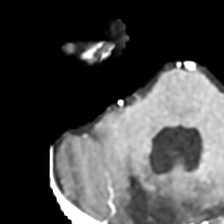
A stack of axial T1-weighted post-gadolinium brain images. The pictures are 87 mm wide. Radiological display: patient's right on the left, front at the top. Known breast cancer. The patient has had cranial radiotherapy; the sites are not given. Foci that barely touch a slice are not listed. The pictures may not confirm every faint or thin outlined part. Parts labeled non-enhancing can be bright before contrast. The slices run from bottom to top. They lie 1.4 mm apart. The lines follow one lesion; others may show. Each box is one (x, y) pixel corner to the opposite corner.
Slice 1: the lesion has no outline here.
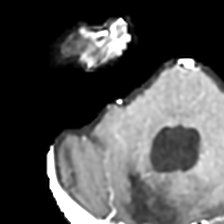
Slice 2: 4 mm, faint, box (142, 172) to (151, 178).
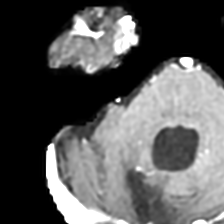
Slice 3: 8 × 3 mm in two parts, parts at box (135, 165) to (143, 171) and box (146, 171) to (154, 176).
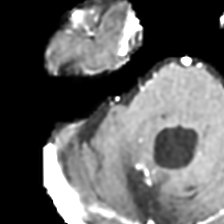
Slice 4: 5 mm, box (134, 163) to (145, 171).
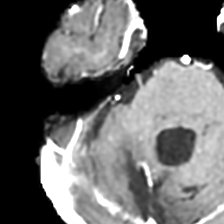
Slice 5: 5 mm, box (136, 161) to (148, 168).
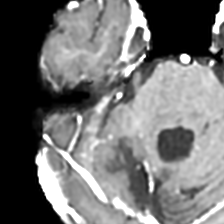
Slice 6: 6 × 3 mm in two parts, parts at box (143, 159) to (149, 170) and box (153, 167) to (156, 171).
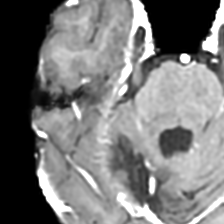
Slice 7: 6 × 3 mm, faint, box (143, 160) to (156, 171).
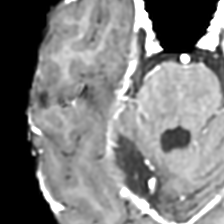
Slice 8: 6 × 3 mm, box (144, 158) to (156, 171).
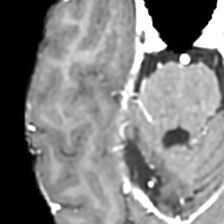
Slice 9: 4 mm, faint, box (147, 163) to (156, 170).
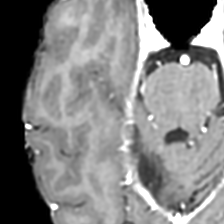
Slice 10: the lesion has no outline here.
{"lesion": "enhancement along the surgical cavity in the right cerebellar hemisphere", "size": "9 mm in the axial plane and 11 mm in height, 0.11 mL"}